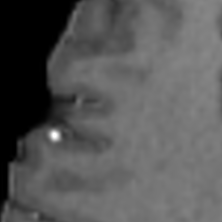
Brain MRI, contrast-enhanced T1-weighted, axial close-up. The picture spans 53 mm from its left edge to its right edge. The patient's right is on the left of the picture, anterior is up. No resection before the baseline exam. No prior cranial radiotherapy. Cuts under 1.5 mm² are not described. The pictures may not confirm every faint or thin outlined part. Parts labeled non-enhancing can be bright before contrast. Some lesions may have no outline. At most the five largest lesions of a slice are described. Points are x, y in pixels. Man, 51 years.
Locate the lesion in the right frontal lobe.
(51, 137).
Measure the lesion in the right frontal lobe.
About 4 mm.